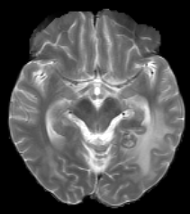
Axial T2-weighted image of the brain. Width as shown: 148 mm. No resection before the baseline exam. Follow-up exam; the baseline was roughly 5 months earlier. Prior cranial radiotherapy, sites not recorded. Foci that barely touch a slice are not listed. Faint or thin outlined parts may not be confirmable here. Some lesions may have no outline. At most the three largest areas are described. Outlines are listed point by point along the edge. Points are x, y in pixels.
Bright signal of 60 × 34 mm, edema or treatment change, lies around a 15 × 13 mm lesion near the tentorium on the left. Extent of the bright signal: outline 153,108 162,109 165,113 166,124 172,127 174,133 167,135 163,139 160,150 151,152 153,170 157,174 156,178 151,181 142,177 133,181 129,175 137,174 138,167 133,165 133,158 123,153 121,148 132,150 136,146 135,137 130,131 143,133 148,126 150,112. Edema of 31 × 11 mm is seen at this level, with no outlined lesion in it. Extent of the bright signal: outline 47,147 50,147 54,151 54,158 57,160 58,163 58,171 60,174 67,179 66,183 61,183 57,178 51,175 48,166 43,162 46,156 46,148.